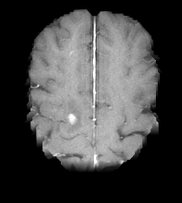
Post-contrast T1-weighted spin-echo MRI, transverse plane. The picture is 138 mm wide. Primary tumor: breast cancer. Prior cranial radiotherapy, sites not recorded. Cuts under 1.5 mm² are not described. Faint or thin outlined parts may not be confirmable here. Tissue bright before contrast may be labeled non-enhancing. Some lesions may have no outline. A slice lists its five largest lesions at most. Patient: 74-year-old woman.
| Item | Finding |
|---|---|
| Lesion 1 | metastasis in the right frontal lobe, 8 × 7 mm |